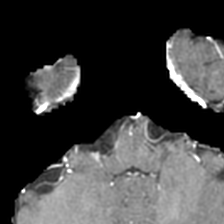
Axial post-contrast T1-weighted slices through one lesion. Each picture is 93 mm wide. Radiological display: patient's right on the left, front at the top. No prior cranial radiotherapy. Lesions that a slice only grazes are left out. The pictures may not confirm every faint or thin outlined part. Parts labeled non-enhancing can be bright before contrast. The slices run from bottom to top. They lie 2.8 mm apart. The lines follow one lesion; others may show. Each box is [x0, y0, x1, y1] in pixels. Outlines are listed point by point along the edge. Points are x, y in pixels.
Slice 1: the lesion has no outline here.
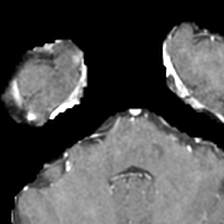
Slice 2: 3 mm, box [72, 55, 79, 62].
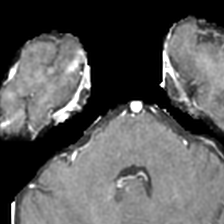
Slice 3: 12 × 5 mm, outline 78,50 82,50 85,53 86,59 82,60 81,58 79,66 76,68 75,71 70,74 66,74 65,71 67,69 67,67 75,59.
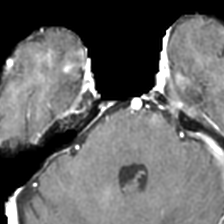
Slice 4: 12 × 4 mm in two parts, parts at box [63, 64, 74, 73] and box [79, 49, 84, 58].
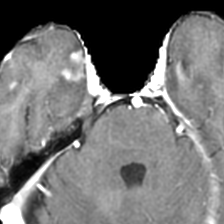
Slice 5: 14 × 9 mm in two parts, parts at outline 81,66 82,70 80,72 83,76 77,81 67,80 61,74 61,71 66,68 71,69 73,73 75,73 and outline 79,49 82,49 82,62 74,62 70,58 70,53 73,50 77,51.
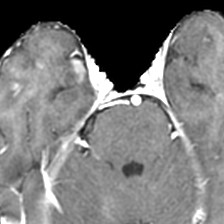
Slice 6: 11 × 6 mm, outline 72,58 79,59 86,68 81,83 77,82 79,76 70,64.
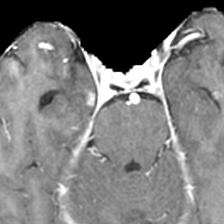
Slice 7: the lesion has no outline here.
There is an enhancing lesion in the right temporal lobe. It measures 14 × 9 mm in the axial plane and 15 mm in total height, with a volume of 0.43 mL.